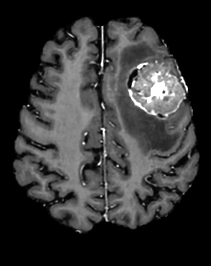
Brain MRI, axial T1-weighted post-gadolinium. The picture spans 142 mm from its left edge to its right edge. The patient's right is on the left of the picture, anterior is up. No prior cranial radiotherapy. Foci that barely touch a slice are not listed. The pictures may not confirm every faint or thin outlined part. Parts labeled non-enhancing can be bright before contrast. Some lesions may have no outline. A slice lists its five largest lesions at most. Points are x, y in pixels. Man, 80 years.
There is an enhancing mass in the left frontal lobe, measuring 43 × 39 mm in three parts. A small part of it does not enhance. In the picture: parts at (151, 86) and (176, 65) and (182, 80).